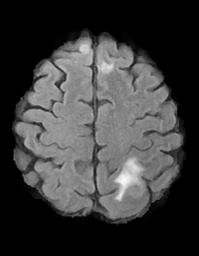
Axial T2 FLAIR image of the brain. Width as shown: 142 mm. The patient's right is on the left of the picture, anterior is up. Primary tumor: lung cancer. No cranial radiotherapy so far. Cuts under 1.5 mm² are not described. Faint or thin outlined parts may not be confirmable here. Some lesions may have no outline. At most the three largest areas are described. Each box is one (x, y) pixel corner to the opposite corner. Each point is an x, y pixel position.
Edema of 34 × 23 mm surrounds a 12 × 10 mm lesion in the left parietal lobe. Extent of the bright signal: box (115, 158) to (145, 202). A lesion of 6 × 6 mm in the left frontal lobe has surrounding bright signal, in keeping with edema, over 11 × 9 mm. Extent of the bright signal: box (99, 61) to (114, 74). Bright signal of 9 × 5 mm, in keeping with edema, borders a 10 × 8 mm lesion in the right frontal lobe. Extent of the bright signal: (87, 45).